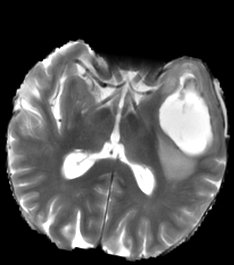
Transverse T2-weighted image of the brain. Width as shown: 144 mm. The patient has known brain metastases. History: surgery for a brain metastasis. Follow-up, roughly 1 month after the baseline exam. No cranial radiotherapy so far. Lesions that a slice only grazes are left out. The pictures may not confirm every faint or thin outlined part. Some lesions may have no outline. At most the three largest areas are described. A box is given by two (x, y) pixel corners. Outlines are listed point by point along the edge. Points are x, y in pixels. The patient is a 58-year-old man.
Bright signal of 39 × 32 mm, edema or treatment change, lies around the site of surgery in the left cerebral hemisphere. Extent of the bright signal: box (158, 134)-(213, 181). Bright signal of 23 × 14 mm, edema or treatment change, lies around the site of surgery in the left cerebral hemisphere. Extent of the bright signal: outline (180, 60) (192, 60) (198, 66) (200, 73) (189, 68) (182, 70) (173, 79) (172, 85) (168, 87) (167, 83) (164, 81) (164, 74) (170, 68) (175, 69) (176, 64).